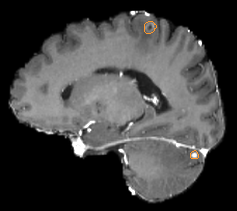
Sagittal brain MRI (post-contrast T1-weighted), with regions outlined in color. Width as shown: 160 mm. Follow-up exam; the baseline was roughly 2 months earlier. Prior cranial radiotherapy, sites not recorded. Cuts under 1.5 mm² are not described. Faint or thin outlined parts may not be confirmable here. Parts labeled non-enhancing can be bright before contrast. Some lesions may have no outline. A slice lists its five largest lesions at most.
Orange: tumor.
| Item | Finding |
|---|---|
| Lesion 1 | lesion in the left frontoparietal region, 8 × 7 mm, faint |
| Lesion 2 | metastasis near the tentorium on the left, 6 × 6 mm |